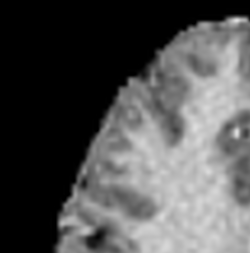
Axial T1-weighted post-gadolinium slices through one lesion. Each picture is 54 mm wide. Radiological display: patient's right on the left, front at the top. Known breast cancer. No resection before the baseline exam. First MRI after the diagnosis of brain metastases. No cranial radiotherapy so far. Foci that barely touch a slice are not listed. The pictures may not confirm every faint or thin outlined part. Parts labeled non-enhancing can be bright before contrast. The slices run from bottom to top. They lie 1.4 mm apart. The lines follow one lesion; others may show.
Slice 1: the lesion has no outline here.
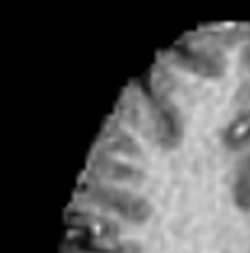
Slice 2: 2 mm.
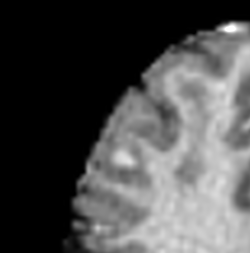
Slice 3: 6 × 4 mm.
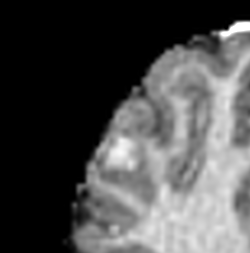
Slice 4: 7 × 6 mm.
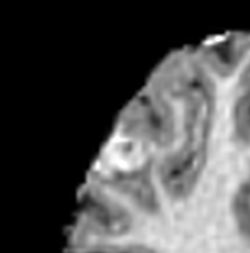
Slice 5: 9 × 9 mm, with a non-enhancing core.
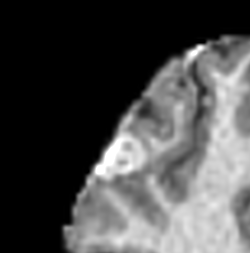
Slice 6: 11 × 9 mm, with a non-enhancing core.
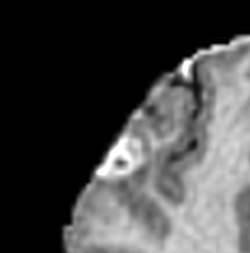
Slice 7: 11 × 8 mm, with a non-enhancing core.
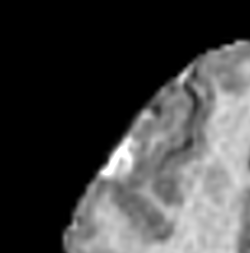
Slice 8: 9 × 6 mm.
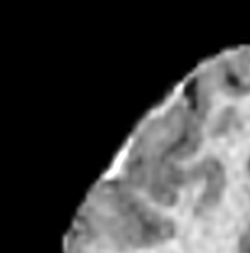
Slice 9: the lesion has no outline here.
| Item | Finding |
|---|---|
| Lesion | metastasis in the right frontal lobe |
| Size | 11 × 9 mm axial, 10 mm high, 0.37 mL |
| Non-enhancing core | 9% |